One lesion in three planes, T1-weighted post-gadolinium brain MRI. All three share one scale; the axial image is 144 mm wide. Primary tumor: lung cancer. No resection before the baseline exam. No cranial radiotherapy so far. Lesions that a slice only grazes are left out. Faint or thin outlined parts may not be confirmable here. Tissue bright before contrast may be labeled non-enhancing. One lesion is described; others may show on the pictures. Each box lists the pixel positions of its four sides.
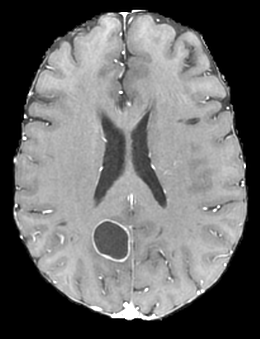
Axial: 28 × 22 mm, box left=91, top=218, right=133, bottom=262.
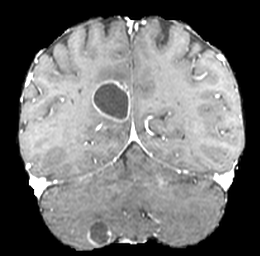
Coronal: 26 × 23 mm, box left=91, top=78, right=131, bottom=123.
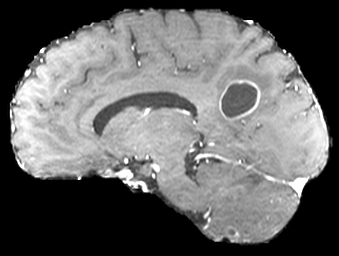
Sagittal: 27 × 22 mm, box left=218, top=78, right=262, bottom=122.
Findings: There is a ring-enhancing lesion in the right parietal lobe. Overall size: 28 × 22 mm axially, 24 mm craniocaudally; volume 6.8 mL. About 54% of the lesion does not enhance.